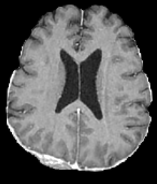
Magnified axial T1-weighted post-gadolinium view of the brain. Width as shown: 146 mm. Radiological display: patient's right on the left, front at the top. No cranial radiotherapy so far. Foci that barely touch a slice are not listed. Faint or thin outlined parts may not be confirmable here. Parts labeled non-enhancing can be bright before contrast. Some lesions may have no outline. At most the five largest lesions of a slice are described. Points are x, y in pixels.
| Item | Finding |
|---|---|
| Lesion 1 | sheet-like enhancing lesion on both sides of the midline, 139 mm from end to end in two parts; parts at (49, 160) and (118, 162) |
| Lesion 2 | thin, surface-based enhancing metastasis over the left frontal region, 15 mm from end to end in two parts, faint; parts at (138, 50) and (141, 61) |
| Lesion 3 | sheet-like enhancing lesion over the left frontoparietal region, 26 mm from end to end in two parts; parts at (151, 94) and (150, 100) |